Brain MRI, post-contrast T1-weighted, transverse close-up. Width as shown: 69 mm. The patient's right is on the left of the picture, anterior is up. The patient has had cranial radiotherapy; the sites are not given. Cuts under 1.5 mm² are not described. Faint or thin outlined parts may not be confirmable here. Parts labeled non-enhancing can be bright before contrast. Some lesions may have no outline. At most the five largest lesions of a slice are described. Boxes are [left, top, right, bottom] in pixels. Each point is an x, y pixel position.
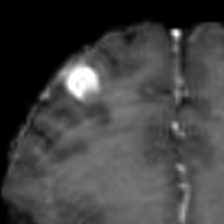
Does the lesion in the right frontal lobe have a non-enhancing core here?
No non-enhancing core is outlined in it.
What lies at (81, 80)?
In the right frontal lobe there is a metastatic lesion, 14 × 13 mm.